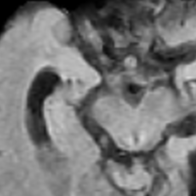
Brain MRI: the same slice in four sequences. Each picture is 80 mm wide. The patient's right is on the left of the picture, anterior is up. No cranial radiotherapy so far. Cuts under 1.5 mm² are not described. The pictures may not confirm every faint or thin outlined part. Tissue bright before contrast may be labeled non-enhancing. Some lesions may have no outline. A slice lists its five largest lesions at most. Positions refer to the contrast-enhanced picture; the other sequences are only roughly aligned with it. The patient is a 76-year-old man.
T2 FLAIR image.
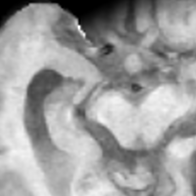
Pre-contrast T1-weighted image.
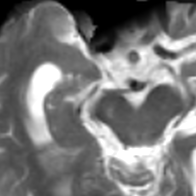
T2-weighted image.
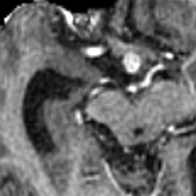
T1-weighted post-gadolinium image.
{"lesion 1": "enhancing metastasis near the midline, 10 × 8 mm, no edema outlined"}